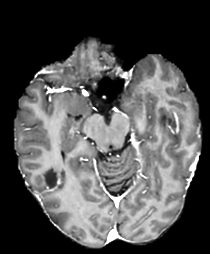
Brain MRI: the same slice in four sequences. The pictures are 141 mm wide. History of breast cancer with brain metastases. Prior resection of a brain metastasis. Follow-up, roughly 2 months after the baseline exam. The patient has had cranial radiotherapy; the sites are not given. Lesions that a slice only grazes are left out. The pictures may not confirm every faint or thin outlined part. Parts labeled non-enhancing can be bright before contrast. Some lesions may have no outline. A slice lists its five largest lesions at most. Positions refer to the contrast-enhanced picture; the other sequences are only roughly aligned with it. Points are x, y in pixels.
T1-weighted post-gadolinium image.
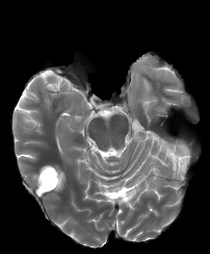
T2-weighted image.
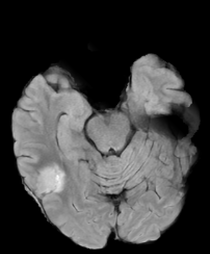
T2 FLAIR image.
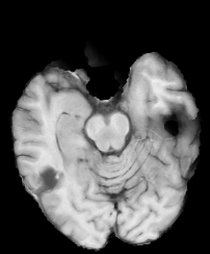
Unenhanced T1-weighted image.
Postoperative cavity in the right temporal lobe, 14 × 10 mm. T2/FLAIR-bright signal of 19 × 10 mm, edema or treatment change, borders it. Position: (51, 177). Enhancement along the surgical cavity in the right temporal lobe measures 16 mm long and up to 3 mm thick. The bright signal around the cavity reaches it. Location in the picture: (58, 182).